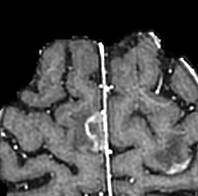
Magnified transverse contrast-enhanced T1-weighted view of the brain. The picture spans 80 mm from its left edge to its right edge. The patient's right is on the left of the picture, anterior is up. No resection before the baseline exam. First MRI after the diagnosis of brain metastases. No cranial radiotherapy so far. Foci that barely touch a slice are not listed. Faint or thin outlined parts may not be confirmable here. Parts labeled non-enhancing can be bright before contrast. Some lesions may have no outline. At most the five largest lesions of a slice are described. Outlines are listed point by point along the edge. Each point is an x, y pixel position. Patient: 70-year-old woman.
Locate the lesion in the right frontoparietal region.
Outline 94,113 105,117 105,143 101,150 93,150 93,143 86,136 84,125.
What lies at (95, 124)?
In the right frontoparietal region there is a metastasis, 15 × 9 mm. It is ring-enhancing.
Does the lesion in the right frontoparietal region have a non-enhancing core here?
Yes, a non-enhancing core is outlined in it.